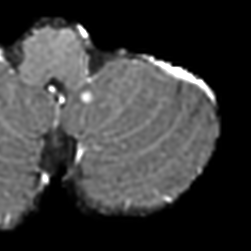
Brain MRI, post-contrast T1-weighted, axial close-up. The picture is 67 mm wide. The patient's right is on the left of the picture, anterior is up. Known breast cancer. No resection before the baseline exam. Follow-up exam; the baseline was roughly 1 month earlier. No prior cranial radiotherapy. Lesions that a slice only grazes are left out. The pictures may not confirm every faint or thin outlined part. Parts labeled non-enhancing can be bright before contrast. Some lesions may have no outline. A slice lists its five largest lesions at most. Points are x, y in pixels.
An enhancing nodule, 4 mm, lies in the left posterior fossa. In the picture: (86, 96).